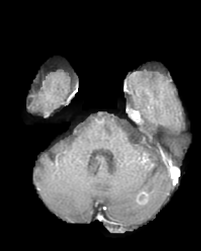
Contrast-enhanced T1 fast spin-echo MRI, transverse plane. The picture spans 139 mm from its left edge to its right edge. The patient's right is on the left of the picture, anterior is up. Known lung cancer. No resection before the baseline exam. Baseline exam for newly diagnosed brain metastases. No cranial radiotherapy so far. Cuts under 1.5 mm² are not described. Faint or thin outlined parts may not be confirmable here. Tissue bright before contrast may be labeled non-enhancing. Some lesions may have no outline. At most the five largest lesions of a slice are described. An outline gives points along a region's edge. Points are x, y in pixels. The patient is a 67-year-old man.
{"lesion 1": "enhancing nodule in the left cerebellar hemisphere, 12 × 10 mm, non-enhancing center; outline 140,189 148,191 150,194 148,201 143,205 138,205 135,201 135,194"}